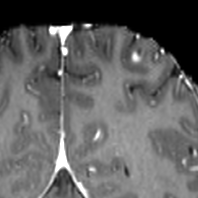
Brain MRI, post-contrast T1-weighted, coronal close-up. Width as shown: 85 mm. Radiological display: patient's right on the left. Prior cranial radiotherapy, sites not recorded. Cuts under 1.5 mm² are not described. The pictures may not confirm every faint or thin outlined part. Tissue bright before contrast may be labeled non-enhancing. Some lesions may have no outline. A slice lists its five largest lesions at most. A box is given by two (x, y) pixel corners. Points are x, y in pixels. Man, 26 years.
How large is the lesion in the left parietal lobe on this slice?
About 6 × 6 mm.
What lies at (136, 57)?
An enhancing nodule in the left parietal lobe measures 6 × 6 mm.
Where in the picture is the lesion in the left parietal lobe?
Box (131, 50)-(145, 63).